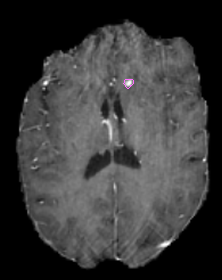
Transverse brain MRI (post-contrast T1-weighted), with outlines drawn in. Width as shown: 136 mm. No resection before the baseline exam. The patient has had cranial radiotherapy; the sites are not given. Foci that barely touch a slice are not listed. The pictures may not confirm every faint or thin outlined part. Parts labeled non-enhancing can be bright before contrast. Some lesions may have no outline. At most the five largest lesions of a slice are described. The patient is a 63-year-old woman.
Magenta: tumor.
A metastasis, 6 × 5 mm, lies in the left cerebral hemisphere.